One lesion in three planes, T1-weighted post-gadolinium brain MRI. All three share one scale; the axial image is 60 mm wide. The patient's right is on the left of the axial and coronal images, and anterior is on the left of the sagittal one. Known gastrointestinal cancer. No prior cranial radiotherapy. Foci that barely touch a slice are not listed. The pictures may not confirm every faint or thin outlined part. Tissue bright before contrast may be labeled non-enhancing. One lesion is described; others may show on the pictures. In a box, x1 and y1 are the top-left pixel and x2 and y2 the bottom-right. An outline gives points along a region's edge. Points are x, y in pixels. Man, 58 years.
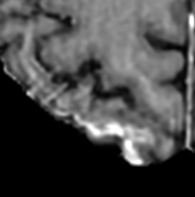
Axial: 32 mm from end to end in three parts, parts at outline 56,110 76,111 84,124 80,125 72,116 57,116 and box x1=95 y1=121 x2=155 y2=144 and box x1=123 y1=149 x2=143 y2=166.
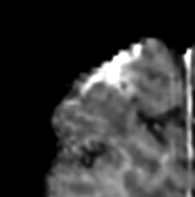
Coronal: 18 × 13 mm, box x1=95 y1=43 x2=143 y2=96.
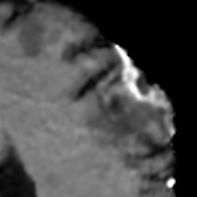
Sagittal: 34 mm from end to end in two parts, parts at outline 113,43 120,45 132,57 132,63 139,74 138,87 150,100 158,98 154,90 148,85 159,84 159,89 171,103 168,111 162,107 121,95 120,90 125,84 124,69 and box x1=165 y1=114 x2=178 y2=134.
The images show enhancing tissue at the cavity margin over the right frontoparietal region. It extends over 32 mm in the axial plane and 34 mm in height; volume 1.5 mL.